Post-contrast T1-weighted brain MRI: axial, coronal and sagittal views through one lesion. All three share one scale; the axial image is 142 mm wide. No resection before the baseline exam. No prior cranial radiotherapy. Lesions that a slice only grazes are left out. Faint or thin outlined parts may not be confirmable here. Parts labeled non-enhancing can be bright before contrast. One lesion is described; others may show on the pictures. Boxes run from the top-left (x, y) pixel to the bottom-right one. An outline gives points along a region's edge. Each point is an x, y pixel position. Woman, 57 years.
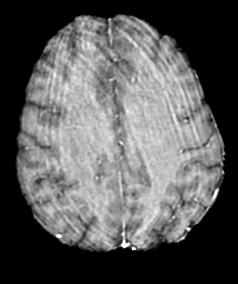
Axial: 7 × 2 mm, faint, (38, 220).
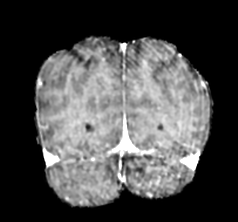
Coronal: 5 mm, faint, outline 47,59 49,60 46,66 44,65 47,61.
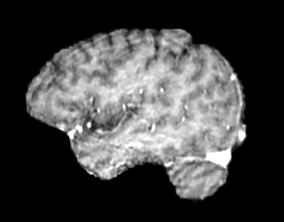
Sagittal: 2 mm, faint, box (225, 62) to (228, 65).
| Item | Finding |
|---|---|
| Lesion | enhancing lesion in the right parietal region |
| Size | 7 × 2 mm axial, 5 mm high, 0.02 mL |